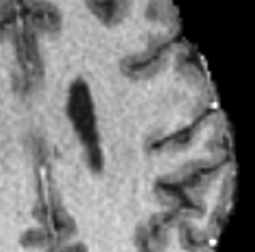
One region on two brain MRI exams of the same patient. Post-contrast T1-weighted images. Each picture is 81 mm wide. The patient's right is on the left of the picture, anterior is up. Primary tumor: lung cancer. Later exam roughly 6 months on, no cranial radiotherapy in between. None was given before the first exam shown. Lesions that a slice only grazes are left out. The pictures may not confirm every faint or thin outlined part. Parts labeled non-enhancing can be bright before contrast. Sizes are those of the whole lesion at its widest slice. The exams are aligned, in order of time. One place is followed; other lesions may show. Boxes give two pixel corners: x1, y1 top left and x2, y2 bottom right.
First exam: 6 × 4 mm, 0.05 mL, faint, box x1=170 y1=111 x2=184 y2=131.
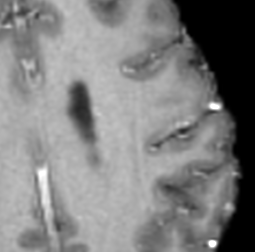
Second exam: 7 × 3 mm, 0.05 mL, faint, box x1=177 y1=115 x2=197 y2=129.
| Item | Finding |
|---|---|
| Lesion | metastasis in the left frontoparietal region |
| Second exam | shows no clear change in size (7 mm, previously 6 mm) |